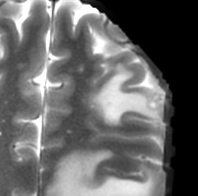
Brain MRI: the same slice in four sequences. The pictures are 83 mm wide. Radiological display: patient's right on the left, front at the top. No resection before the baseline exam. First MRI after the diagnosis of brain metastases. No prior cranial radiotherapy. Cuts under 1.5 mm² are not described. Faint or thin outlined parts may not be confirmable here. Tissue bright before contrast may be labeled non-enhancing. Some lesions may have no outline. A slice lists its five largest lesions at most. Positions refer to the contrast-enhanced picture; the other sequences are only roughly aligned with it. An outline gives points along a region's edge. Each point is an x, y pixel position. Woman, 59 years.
T2-weighted image.
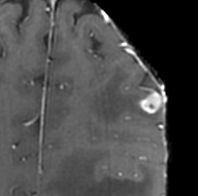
Contrast-enhanced T1-weighted image.
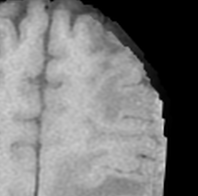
Pre-contrast T1-weighted image.
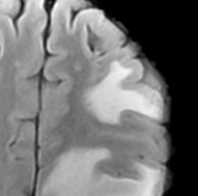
T2 FLAIR image.
- In the left frontal lobe there is a metastasis, 10 × 10 mm. Bright T2/FLAIR signal (edema) of 32 × 26 mm surrounds it. Position: outline 150,92 157,92 162,97 162,107 154,115 144,112 138,103.